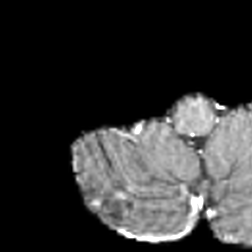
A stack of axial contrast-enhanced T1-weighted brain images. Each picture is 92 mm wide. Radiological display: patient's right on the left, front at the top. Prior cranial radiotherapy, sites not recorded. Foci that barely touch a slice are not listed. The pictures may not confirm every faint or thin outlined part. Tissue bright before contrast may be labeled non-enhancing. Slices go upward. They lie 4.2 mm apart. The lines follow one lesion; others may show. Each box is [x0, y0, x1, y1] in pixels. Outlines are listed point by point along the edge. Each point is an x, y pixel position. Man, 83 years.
Slice 1: the lesion has no outline here.
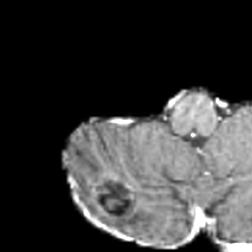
Slice 2: 6 × 3 mm, faint, outline 107,172 114,174 116,180 102,179 101,176.
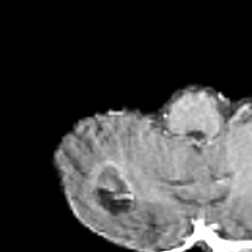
Slice 3: 19 × 9 mm in two parts, parts at outline 104,161 114,161 118,166 124,168 127,174 125,176 125,179 130,184 134,185 133,192 128,191 128,185 125,184 120,174 113,167 105,167 103,173 97,177 91,174 92,167 100,165 and outline 126,193 133,193 134,199 126,198 124,195.
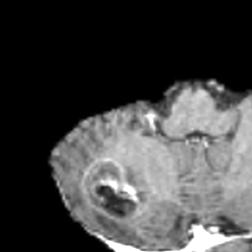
Slice 4: 23 × 14 mm in two parts, parts at outline 96,159 114,159 118,164 122,165 125,168 125,182 131,187 136,189 136,197 139,201 129,199 130,195 122,190 120,170 110,163 99,167 97,166 93,167 90,170 88,179 82,184 82,175 84,173 84,169 87,168 92,161 and outline 112,180 117,181 117,192 111,187.
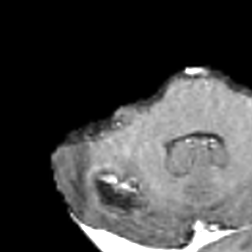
Slice 5: 21 × 10 mm in three parts, parts at outline 112,161 118,166 124,168 122,177 120,174 115,169 104,168 100,173 97,173 93,175 91,178 88,178 90,167 97,162 100,165 108,165 and outline 111,175 115,175 118,184 122,184 127,180 129,185 140,193 140,197 136,197 135,192 129,192 126,188 118,188 115,185 112,186 and outline 132,178 135,178 139,180 140,183 139,184 135,184 134,182 132,180 131,180.
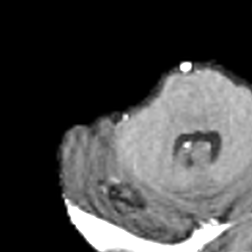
Slice 6: 4 mm, box [110, 178, 120, 184].
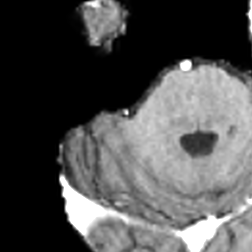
Slice 7: the lesion has no outline here.
There is enhancement along the surgical cavity in the right cerebellar hemisphere. It extends over 23 mm in the axial plane and 20 mm in height; volume 0.86 mL.